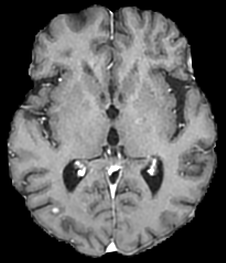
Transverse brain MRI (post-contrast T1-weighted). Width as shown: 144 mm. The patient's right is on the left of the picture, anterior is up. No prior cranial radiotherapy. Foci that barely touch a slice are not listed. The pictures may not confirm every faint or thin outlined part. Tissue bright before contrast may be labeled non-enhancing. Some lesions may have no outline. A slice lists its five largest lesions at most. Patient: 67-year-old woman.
There is a metastasis in the right parieto-occipital region, measuring 6 × 6 mm.